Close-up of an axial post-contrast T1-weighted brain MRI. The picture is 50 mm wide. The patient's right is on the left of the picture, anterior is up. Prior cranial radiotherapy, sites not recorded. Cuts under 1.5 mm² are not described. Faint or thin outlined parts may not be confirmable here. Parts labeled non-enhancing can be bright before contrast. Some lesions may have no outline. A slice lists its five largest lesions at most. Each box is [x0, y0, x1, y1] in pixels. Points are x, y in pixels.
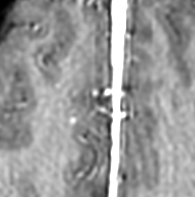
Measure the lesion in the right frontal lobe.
About 2 mm.
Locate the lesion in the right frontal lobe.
Box [70, 117, 77, 125].